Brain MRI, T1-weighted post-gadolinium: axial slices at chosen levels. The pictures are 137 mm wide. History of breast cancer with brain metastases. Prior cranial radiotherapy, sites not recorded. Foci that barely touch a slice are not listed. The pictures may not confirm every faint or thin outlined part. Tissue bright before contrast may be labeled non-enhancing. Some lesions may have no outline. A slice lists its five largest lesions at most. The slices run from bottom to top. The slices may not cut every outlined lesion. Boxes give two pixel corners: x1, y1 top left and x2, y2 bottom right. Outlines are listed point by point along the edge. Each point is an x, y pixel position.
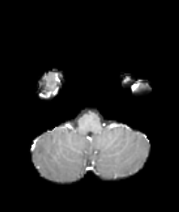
Slice 1: No lesion marked on this slice.
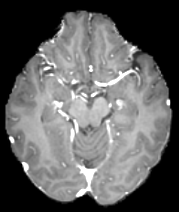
Slice 2: No metastasis recorded here.
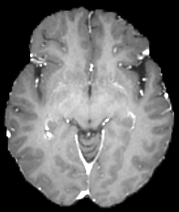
Slice 3: Enhancing metastasis in the right cerebral hemisphere, 9 × 7 mm, outline 46,132 51,132 54,134 54,137 53,137 51,140 46,140 45,138 43,137 43,134 45,134 47,137 48,136.
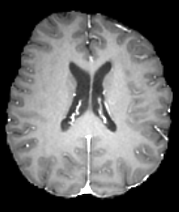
Slice 4: No metastasis is outlined at this level.
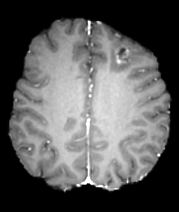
Slice 5: Enhancing tissue at the cavity margin in the left frontal lobe, 11 × 6 mm, outline 117,54 123,60 127,60 127,63 122,63 121,64 116,63 115,61 115,55; surgical cavity in the left frontal lobe, 21 × 18 mm; outline 130,39 137,43 137,49 135,50 136,59 132,62 131,66 124,66 123,63 126,63 127,62 122,60 117,54 113,55 113,52 116,48 127,46.
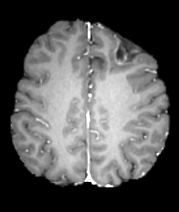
Slice 6: Enhancement along the surgical cavity in the left frontal lobe, 4 mm, box x1=116 y1=61 x2=121 y2=64; surgical cavity in the left frontal lobe, 25 × 23 mm; outline 123,38 134,42 143,50 143,56 137,59 136,66 134,67 123,67 119,61 113,64 112,53 122,44.
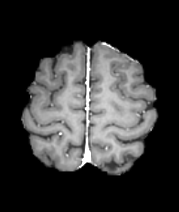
Slice 7: No metastasis recorded here.
A single metastasis is outlined in the right cerebral hemisphere: 9 × 7 mm, 0.08 mL. Surgical cavity in the left frontal lobe, 25 × 23 mm, with 0.20 mL of enhancing tissue at its margin.